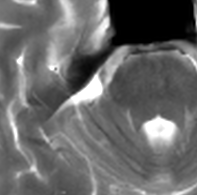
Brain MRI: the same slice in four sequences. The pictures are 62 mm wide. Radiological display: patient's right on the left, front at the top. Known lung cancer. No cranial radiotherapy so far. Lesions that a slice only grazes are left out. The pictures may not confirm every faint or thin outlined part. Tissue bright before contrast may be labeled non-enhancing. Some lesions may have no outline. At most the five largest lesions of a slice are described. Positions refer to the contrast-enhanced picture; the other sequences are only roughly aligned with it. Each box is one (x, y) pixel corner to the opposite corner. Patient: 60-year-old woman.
T2-weighted image.
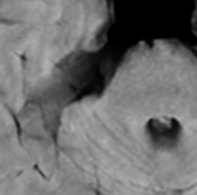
T2 FLAIR image.
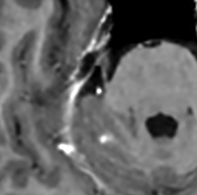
T1-weighted post-gadolinium image.
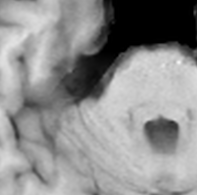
Pre-contrast T1-weighted image.
- An enhancing lesion, 5 × 4 mm, lies in the right cerebellar hemisphere. In the picture: box (99, 134) to (114, 145).